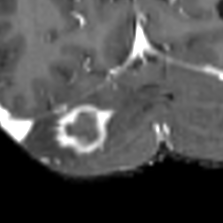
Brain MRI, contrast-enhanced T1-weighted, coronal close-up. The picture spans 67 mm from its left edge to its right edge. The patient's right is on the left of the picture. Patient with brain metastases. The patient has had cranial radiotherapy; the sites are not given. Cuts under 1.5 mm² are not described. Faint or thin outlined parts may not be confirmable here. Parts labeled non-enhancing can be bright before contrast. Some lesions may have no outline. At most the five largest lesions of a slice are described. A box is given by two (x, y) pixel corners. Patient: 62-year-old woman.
{"lesion 1": "ring-enhancing metastasis in the right cerebellar hemisphere, 21 × 16 mm, rim-enhancing; box (52, 103)-(116, 155)"}